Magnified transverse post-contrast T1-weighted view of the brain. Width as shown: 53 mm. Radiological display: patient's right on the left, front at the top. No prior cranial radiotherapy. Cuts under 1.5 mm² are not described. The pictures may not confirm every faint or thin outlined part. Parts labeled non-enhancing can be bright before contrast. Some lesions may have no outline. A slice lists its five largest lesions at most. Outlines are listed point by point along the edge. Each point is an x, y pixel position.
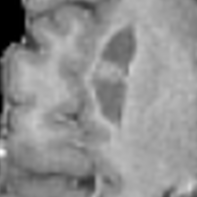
There is a lesion in the right cerebral hemisphere, measuring 28 × 14 mm. Location in the picture: outline (114, 25) (130, 25) (139, 36) (139, 61) (137, 75) (121, 93) (121, 120) (105, 124) (95, 115) (85, 77) (95, 47).